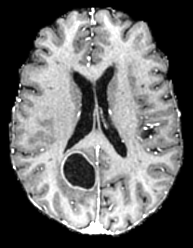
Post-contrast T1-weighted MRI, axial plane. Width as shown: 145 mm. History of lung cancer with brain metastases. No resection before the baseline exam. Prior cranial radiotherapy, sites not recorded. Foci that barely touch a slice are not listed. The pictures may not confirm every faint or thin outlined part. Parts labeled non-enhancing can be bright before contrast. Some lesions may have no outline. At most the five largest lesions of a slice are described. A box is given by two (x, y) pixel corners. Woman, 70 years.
There is a ring-enhancing metastasis in the right parieto-occipital region, measuring 35 × 26 mm. It enhances as a rim around a non-enhancing center. In the picture: box (61, 151)-(98, 192).